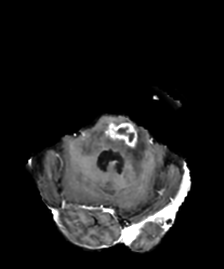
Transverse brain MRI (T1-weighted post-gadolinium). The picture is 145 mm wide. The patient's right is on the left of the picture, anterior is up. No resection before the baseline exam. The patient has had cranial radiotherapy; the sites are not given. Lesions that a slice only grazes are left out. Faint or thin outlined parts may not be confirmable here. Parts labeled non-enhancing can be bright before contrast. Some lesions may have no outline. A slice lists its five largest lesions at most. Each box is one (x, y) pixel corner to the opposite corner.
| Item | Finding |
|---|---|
| Lesions on this slice | 2 |
| Lesion 1 | enhancing lesion in the brainstem, 22 × 17 mm, non-enhancing center; box (105, 122) to (137, 148) |
| Lesion 2 | metastatic lesion in the left cerebellar hemisphere, 6 × 5 mm; box (157, 188) to (165, 196) |